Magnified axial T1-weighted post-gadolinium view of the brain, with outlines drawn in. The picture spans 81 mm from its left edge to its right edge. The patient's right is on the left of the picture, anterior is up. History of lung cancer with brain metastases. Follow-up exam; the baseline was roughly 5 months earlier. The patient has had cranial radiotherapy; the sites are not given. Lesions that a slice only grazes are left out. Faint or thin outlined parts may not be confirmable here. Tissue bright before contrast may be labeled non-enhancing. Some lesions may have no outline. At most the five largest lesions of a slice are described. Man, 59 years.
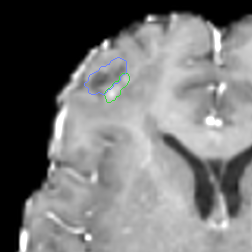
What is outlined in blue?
A resection cavity of 16 × 8 mm lies in the right frontal lobe.
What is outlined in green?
There is enhancing tissue at the cavity margin in the right frontal lobe, measuring 11 mm long and up to 3 mm thick. It is faint on this slice.